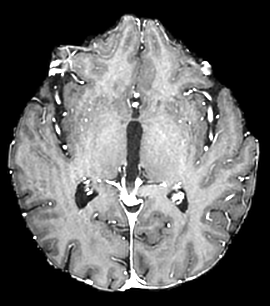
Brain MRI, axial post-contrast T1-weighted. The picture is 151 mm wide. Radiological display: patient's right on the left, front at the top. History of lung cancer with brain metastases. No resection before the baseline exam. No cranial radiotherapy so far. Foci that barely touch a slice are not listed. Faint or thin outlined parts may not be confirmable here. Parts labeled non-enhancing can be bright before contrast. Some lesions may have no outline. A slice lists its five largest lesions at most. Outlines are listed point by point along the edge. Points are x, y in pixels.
- A lesion in the right temporal lobe measures 12 × 9 mm. Position: outline (39, 177) (46, 177) (49, 179) (51, 195) (48, 197) (42, 196) (35, 186) (36, 180).